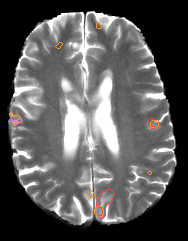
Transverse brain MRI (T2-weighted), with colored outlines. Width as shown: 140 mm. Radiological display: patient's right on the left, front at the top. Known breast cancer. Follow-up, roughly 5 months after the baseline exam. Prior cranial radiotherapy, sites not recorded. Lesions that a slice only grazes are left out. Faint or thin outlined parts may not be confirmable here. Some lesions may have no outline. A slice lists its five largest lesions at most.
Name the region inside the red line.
T2-bright signal (edema or treatment change), covering 1.4 cm² of this slice.
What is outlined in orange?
Outlined tumor tissue over the right frontoparietal region measures 10 × 6 mm. There is a lesion in the paramedian parietal region, measuring 5 mm. In the paramedian parieto-occipital region there is a lesion, 8 × 7 mm. A lesion, 4 mm, lies in the left frontal lobe. There is a lesion in the left frontoparietal region, measuring 7 × 6 mm.
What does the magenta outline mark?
Postoperative cavity in the right frontoparietal region, 4 mm.